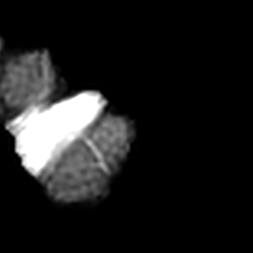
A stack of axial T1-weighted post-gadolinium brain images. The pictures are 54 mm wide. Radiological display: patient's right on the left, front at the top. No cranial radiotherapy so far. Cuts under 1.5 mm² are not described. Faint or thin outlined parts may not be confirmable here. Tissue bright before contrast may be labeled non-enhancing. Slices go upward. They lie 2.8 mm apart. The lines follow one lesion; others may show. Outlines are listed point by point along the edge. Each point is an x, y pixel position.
Slice 1: the lesion has no outline here.
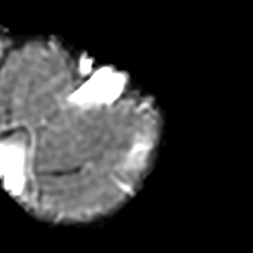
Slice 2: 10 × 6 mm, outline (147, 130) (150, 153) (146, 165) (136, 173) (124, 172) (123, 161) (133, 143) (133, 135).
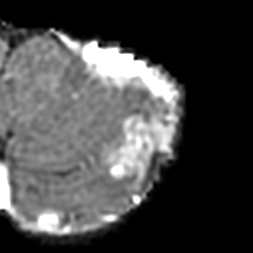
Slice 3: 18 × 12 mm, outline (155, 113) (170, 113) (176, 119) (173, 149) (168, 156) (150, 159) (146, 178) (135, 189) (131, 180) (113, 178) (100, 156) (104, 147) (118, 146) (123, 137) (120, 125) (127, 117) (149, 118).
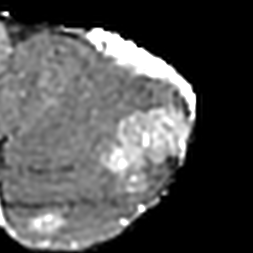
Slice 4: 24 × 18 mm, outline (170, 103) (182, 108) (192, 134) (184, 157) (170, 156) (164, 166) (148, 170) (150, 189) (140, 210) (117, 191) (116, 178) (100, 164) (100, 155) (116, 140) (119, 118).
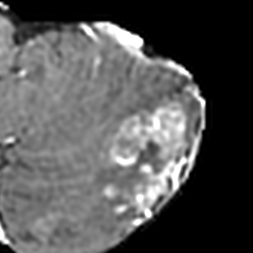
Slice 5: 28 × 18 mm, with a non-enhancing core, outline (168, 100) (179, 101) (189, 119) (189, 160) (179, 184) (171, 186) (148, 215) (134, 209) (115, 215) (114, 206) (125, 200) (106, 199) (100, 191) (109, 182) (119, 188) (129, 183) (125, 170) (110, 164) (110, 138) (127, 117).
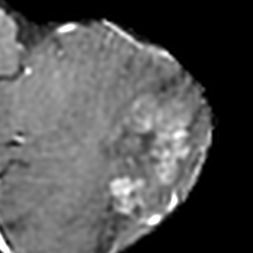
Slice 6: 26 × 17 mm, with a non-enhancing core, outline (145, 93) (162, 105) (177, 99) (192, 113) (187, 143) (193, 151) (180, 161) (171, 183) (147, 174) (143, 203) (127, 211) (109, 194) (109, 184) (127, 172) (128, 152) (118, 157) (109, 135) (117, 124) (126, 125) (134, 100).
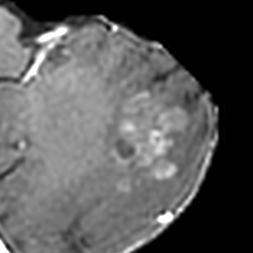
Slice 7: 23 × 15 mm in two parts, parts at outline (144, 91) (152, 103) (181, 107) (192, 118) (170, 151) (179, 171) (168, 182) (151, 179) (132, 158) (119, 166) (110, 154) (130, 101) and outline (121, 179) (129, 179) (133, 183) (132, 192) (121, 195) (117, 191) (117, 183).
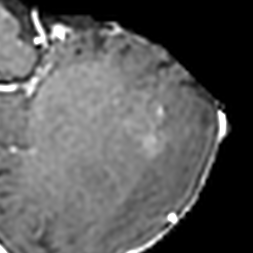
Slice 8: 13 × 10 mm, faint, outline (156, 100) (166, 109) (166, 121) (160, 126) (166, 135) (166, 151) (155, 159) (147, 159) (137, 152) (123, 122) (137, 104) (146, 102) (149, 106).
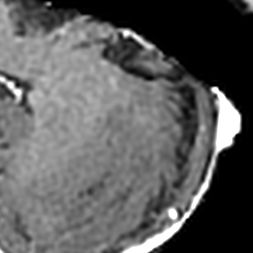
Slice 9: the lesion has no outline here.
Findings: There is a metastasis in the left cerebellar hemisphere. Overall size: 28 × 18 mm axially, 20 mm craniocaudally; volume 3.5 mL. About 8% of the lesion does not enhance.